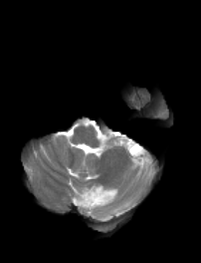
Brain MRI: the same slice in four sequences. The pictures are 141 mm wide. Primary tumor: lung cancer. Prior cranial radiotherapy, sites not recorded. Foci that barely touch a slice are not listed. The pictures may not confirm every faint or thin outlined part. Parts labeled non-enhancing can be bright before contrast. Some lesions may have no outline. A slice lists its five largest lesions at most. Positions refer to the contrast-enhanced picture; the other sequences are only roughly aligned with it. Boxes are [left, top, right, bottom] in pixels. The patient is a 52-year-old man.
T2-weighted image.
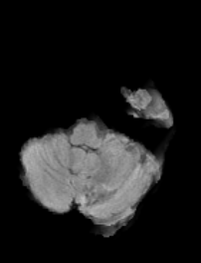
T2 FLAIR image.
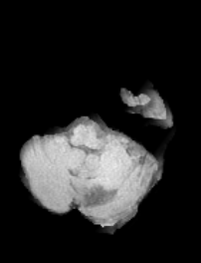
Pre-contrast T1-weighted image.
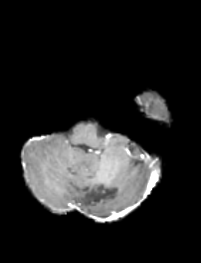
Post-contrast T1-weighted image.
Findings: Postoperative cavity in the left cerebellar hemisphere, 28 × 14 mm. T2/FLAIR-bright signal of 7 × 4 mm, edema or treatment change, borders it. Position: box [81, 184, 118, 206]. In the left cerebellar hemisphere there is enhancement along the surgical cavity, 3 mm. Its enhancement is faint at this level. No surrounding edema is seen on this slice. Location in the picture: box [100, 200, 103, 203].
Impression: Enhancement along the surgical cavity in the left cerebellar hemisphere.